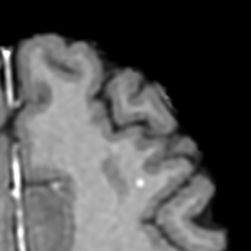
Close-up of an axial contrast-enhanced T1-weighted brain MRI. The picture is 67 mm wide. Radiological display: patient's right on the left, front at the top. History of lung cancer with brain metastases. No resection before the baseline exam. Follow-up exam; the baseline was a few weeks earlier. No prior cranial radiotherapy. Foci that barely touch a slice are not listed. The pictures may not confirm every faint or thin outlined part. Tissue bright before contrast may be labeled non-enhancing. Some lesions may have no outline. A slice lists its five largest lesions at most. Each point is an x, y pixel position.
{"lesion 1": "metastasis in the left frontal lobe, 3 mm; (141, 183)"}